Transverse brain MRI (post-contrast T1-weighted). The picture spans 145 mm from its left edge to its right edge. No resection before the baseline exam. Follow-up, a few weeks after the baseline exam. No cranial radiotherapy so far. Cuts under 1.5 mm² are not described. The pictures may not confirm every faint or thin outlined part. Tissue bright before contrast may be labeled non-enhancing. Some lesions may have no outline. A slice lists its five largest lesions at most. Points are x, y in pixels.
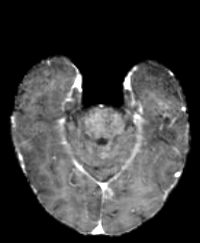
An enhancing metastasis near the tentorium on the left measures 11 × 9 mm. It has a part labeled non-enhancing. In the picture: (108, 193).